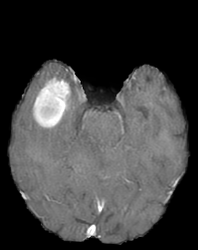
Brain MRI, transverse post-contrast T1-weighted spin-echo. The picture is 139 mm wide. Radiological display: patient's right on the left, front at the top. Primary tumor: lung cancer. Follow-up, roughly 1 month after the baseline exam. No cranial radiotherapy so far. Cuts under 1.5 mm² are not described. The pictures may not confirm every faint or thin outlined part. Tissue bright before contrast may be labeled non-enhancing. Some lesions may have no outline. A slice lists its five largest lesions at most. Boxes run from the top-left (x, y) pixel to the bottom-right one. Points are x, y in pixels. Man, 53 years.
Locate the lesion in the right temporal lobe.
Box (33, 78) to (72, 128).
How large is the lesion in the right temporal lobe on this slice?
About 38 × 25 mm.